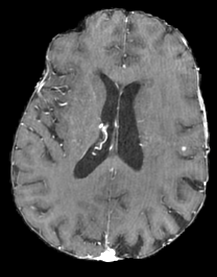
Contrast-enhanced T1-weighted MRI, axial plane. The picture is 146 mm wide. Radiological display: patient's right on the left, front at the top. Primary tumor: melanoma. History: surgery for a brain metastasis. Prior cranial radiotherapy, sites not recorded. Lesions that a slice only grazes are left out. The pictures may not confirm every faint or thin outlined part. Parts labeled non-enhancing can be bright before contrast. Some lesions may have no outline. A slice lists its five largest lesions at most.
A metastasis, 5 mm, lies in the left frontoparietal region.